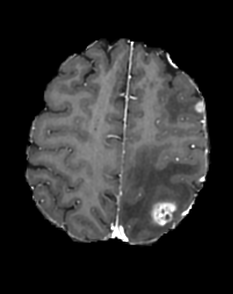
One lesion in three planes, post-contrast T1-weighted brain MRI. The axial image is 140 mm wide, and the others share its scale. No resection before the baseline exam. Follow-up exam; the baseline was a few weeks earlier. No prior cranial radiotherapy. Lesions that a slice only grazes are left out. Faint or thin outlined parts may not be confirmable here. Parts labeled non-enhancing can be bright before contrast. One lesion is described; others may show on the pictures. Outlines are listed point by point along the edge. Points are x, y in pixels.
Axial: 18 × 15 mm, outline 158,201 173,201 177,205 173,221 163,227 152,222 151,216 152,206.
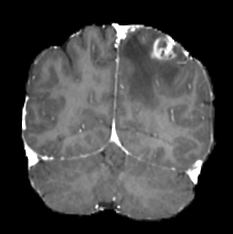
Coronal: 17 × 16 mm, outline 158,37 167,37 175,44 174,48 177,56 173,60 160,63 151,58 152,44.
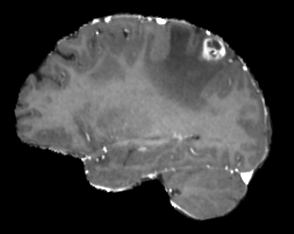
Sagittal: 17 × 16 mm, outline 208,37 222,39 227,47 226,56 218,63 208,63 201,58 203,41.
The images show an enhancing lesion in the left parietal lobe. Overall size: 18 × 15 mm axially, 15 mm craniocaudally; volume 1.9 mL. About 11% of the lesion does not enhance.